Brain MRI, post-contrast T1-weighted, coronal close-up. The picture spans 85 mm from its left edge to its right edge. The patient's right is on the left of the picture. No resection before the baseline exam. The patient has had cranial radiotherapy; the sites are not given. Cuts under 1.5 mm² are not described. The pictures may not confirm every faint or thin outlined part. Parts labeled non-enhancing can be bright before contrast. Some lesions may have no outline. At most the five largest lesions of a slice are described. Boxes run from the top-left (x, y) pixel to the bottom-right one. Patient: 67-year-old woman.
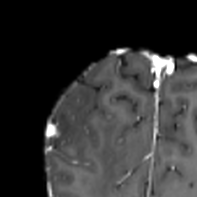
- In the right parieto-occipital region there is an enhancing metastasis, 7 × 5 mm. Position: box (47, 123) to (58, 139).